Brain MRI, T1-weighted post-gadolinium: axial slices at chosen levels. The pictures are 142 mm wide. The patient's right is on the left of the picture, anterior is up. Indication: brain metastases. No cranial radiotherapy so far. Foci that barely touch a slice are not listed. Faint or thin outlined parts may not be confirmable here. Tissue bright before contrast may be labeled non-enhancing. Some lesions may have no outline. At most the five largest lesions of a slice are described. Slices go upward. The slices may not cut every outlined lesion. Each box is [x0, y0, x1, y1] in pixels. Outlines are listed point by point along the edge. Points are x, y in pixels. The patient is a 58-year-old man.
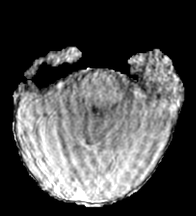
Slice 1: No metastasis recorded here.
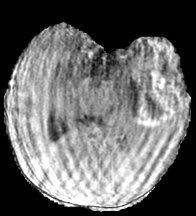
Slice 2: Enhancement along the surgical cavity in the left cerebral hemisphere, 39 × 32 mm, (156, 106); surgical cavity in the left temporal lobe, 27 × 22 mm; (164, 69).
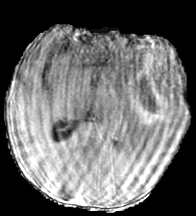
Slice 3: Enhancing tissue at the cavity margin in the left cerebral hemisphere, 46 × 30 mm in two parts, parts at (151, 106) and (171, 95); surgical cavity in the left temporal lobe, 26 × 14 mm; (165, 84).
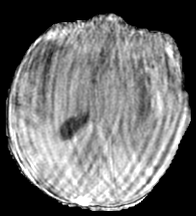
Slice 4: Enhancement along the surgical cavity in the left cerebral hemisphere, 34 × 10 mm in two parts, parts at (157, 102) and (152, 74); surgical cavity in the left temporal lobe, 4 mm; (169, 80).
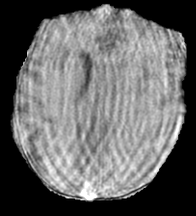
Slice 5: No metastasis recorded here.
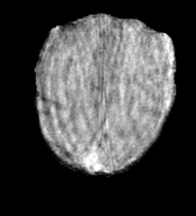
Slice 6: No metastasis is outlined at this level.
- Surgical cavity in the left temporal lobe, 39 × 22 mm, with 19 mL of enhancing tissue at its margin.